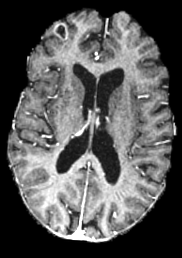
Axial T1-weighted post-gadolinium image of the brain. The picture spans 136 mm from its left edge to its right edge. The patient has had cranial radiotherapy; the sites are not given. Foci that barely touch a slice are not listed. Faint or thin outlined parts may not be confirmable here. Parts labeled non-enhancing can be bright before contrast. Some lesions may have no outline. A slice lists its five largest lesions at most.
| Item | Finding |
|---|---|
| Lesions on this slice | 2 |
| Lesion 1 | ring-enhancing metastasis in the right frontal lobe, 14 × 12 mm, rim-enhancing |
| Lesion 2 | enhancing metastasis in the left parieto-occipital region, 5 × 3 mm |